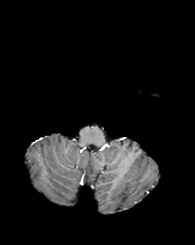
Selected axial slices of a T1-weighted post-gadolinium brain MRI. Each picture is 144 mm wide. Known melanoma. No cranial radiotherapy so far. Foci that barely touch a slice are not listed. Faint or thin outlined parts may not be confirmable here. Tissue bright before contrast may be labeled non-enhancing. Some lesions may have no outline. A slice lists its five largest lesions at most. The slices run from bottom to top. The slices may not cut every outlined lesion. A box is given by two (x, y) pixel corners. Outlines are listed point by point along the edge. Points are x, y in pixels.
Slice 1: No metastasis is outlined at this level.
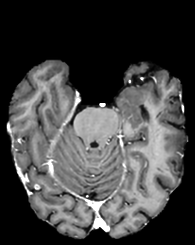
Slice 2: Enhancing nodule near the tentorium on the right, 7 × 6 mm, box (33, 183)-(42, 190).
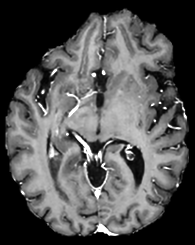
Slice 3: No lesion marked on this slice.
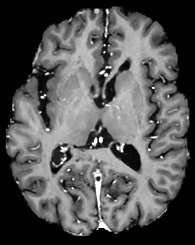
Slice 4: Enhancing metastasis at the surface of the right frontal lobe, 5 × 5 mm, box (93, 8)-(100, 14).
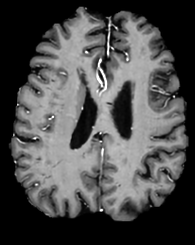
Slice 5: No lesion marked on this slice.
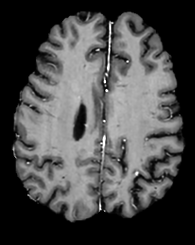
Slice 6: Metastasis in the left parietal lobe, 4 mm, box (134, 171)-(139, 176).
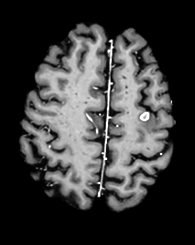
Slice 7: Metastasis in the left frontal lobe, 9 × 7 mm, box (140, 111)-(149, 122).
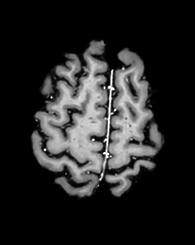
Slice 8: No metastasis recorded here.
- The exam shows four outlined metastases, 0.42 mL in all.
- The largest by volume, 9 × 7 mm, is in the left frontal lobe.